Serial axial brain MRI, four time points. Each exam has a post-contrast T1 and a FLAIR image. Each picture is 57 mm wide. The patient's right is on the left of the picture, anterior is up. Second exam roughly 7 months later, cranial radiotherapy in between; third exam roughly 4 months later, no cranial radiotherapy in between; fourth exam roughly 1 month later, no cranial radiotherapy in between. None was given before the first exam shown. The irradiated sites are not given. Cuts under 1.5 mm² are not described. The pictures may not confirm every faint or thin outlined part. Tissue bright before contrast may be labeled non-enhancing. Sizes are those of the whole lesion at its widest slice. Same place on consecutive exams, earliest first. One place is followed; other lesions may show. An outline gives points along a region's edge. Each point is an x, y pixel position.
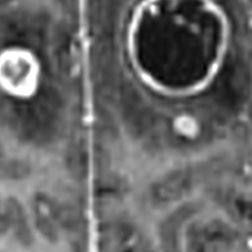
First exam: 8 × 5 mm, 0.21 mL, outline (184, 111) (198, 119) (198, 135) (193, 139) (173, 134) (173, 119).
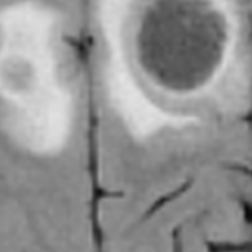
First exam, FLAIR: edema 42 × 39 mm at this level.
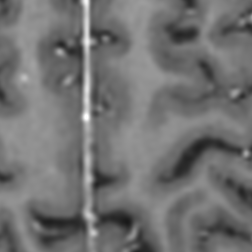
Second exam: no lesion outlined at this place.
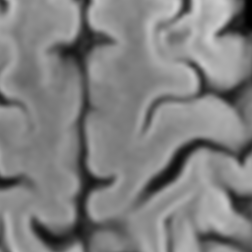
Second exam, FLAIR image.
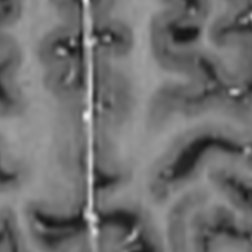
Third exam: no lesion outlined at this place.
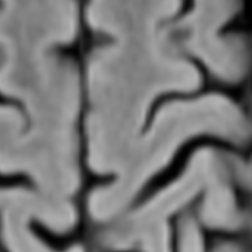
Third exam, FLAIR image.
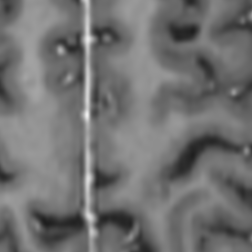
Fourth exam: no lesion outlined at this place.
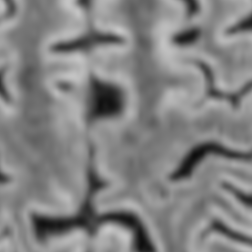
Fourth exam, FLAIR image.
Findings: The images follow a lesion in the left frontoparietal region. On the second exam, it is no longer outlined (previously 8 mm). On the third exam, it still has no outline. On the fourth exam, it still has no outline.
Impression: Lesion in the left frontoparietal region: no longer outlined.